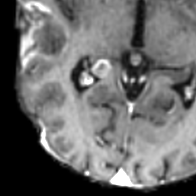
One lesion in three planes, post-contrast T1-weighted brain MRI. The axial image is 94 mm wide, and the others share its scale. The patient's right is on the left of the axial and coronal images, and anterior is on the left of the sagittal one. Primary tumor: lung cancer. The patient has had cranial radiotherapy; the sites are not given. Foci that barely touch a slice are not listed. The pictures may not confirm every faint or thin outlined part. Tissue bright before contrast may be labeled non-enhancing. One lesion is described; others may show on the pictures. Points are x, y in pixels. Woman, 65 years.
Axial: 10 × 10 mm, (101, 68).
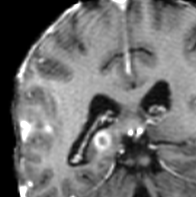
Coronal: 11 × 10 mm, (102, 140).
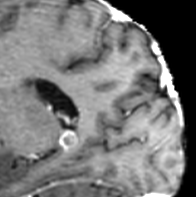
Sagittal: 10 × 10 mm, (68, 139).
There is an enhancing metastasis in the right cerebral hemisphere. Overall size: 10 × 10 mm axially, 10 mm craniocaudally; volume 0.44 mL. The non-enhancing core makes up 11% of its volume.